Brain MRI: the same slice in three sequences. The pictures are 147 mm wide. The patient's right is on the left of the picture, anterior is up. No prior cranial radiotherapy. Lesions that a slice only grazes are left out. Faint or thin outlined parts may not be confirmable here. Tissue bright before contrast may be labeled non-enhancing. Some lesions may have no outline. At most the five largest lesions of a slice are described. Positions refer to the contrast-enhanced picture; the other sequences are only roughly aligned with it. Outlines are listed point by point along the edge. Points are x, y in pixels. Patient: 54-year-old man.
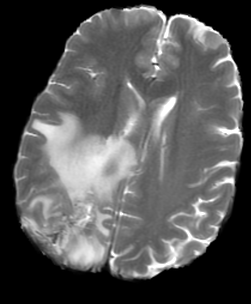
T2-weighted image.
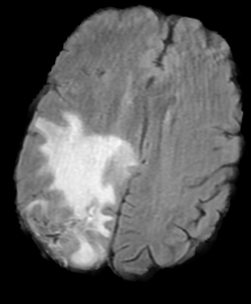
T2 FLAIR image.
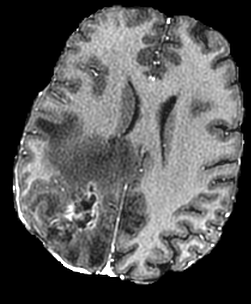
Post-contrast T1-weighted image.
Postoperative cavity in the right parietal lobe, 39 × 17 mm. T2/FLAIR-bright signal of 93 × 72 mm, edema or treatment change, borders it. Position: parts at outline 84,191 86,194 96,194 96,207 91,211 96,219 89,221 86,229 79,229 78,227 67,231 61,236 61,244 55,247 49,241 48,231 57,229 67,217 70,219 74,217 74,199 and outline 89,186 93,186 93,192 89,191. Enhancement along the surgical cavity, 31 × 22 mm in three parts, lies in the right parietal lobe. The bright signal around the cavity reaches it. Location in the picture: parts at outline 70,202 74,203 74,218 69,219 67,217 63,219 63,214 66,210 66,207 and outline 77,229 83,229 83,231 82,232 79,232 79,231 and outline 88,181 95,181 97,183 98,190 101,195 101,203 98,206 101,215 95,229 84,230 87,227 87,222 96,217 91,213 96,205 96,196 94,194 85,194.